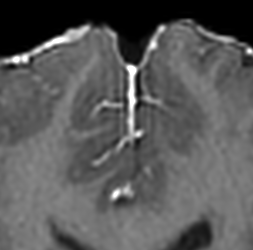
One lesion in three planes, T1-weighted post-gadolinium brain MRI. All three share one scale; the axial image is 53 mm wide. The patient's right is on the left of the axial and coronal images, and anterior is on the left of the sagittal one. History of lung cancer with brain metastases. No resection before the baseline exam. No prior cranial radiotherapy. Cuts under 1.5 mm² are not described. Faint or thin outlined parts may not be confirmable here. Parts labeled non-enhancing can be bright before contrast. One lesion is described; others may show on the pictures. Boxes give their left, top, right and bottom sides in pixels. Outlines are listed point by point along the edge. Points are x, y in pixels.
Axial: 6 × 3 mm, outline (84, 27) (86, 32) (82, 39) (71, 43) (60, 42) (60, 36) (66, 30).
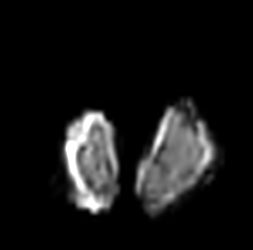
Coronal: 5 × 5 mm, outline (77, 116) (83, 118) (86, 136) (68, 137) (66, 125).
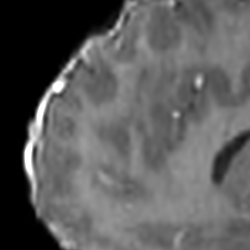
Sagittal: 4 mm, box left=29, top=116, right=41, bottom=137.
Findings: The images show an enhancing lesion in the right frontal lobe. Overall size: 6 × 3 mm axially, 4 mm craniocaudally; volume 0.03 mL.